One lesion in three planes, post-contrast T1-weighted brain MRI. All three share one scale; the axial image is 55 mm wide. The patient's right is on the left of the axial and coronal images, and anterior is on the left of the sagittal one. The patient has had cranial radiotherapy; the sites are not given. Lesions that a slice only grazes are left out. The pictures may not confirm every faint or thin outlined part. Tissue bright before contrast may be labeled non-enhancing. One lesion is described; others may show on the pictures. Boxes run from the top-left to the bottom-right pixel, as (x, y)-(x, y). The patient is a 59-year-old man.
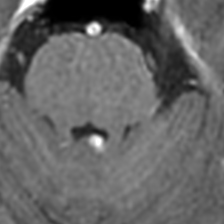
Axial: 6 × 5 mm, box (87, 132)-(107, 155).
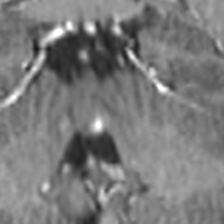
Coronal: 6 × 5 mm, box (87, 113)-(106, 135).
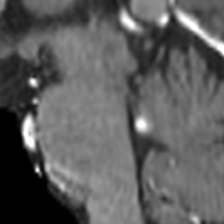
Sagittal: 6 × 5 mm, box (132, 114)-(154, 135).
- The images show a metastasis near the midline.
- It measures 6 × 5 mm in the axial plane and 6 mm in total height, with a volume of 0.06 mL.